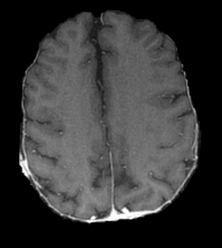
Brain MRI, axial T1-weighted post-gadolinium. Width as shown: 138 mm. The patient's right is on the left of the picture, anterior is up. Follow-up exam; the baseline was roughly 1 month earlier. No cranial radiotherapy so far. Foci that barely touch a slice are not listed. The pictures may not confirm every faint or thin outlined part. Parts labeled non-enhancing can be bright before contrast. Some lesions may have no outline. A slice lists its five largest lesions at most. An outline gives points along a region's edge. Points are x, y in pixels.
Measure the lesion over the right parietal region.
About 27 mm long and up to 5 mm thick.
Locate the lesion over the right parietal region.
Outline 22,139 25,140 24,145 27,156 28,168 35,181 30,177 29,178 29,180 25,177 22,172 22,168 20,166 19,154 22,155 24,161 25,158 22,151.